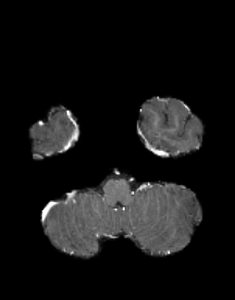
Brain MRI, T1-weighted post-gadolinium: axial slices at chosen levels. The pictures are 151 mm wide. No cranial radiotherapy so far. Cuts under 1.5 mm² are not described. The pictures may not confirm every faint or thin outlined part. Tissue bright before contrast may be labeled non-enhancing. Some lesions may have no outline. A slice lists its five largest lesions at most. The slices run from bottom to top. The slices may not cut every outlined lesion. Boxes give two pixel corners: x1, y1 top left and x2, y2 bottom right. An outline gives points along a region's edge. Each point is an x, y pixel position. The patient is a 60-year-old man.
Slice 1: No lesion marked on this slice.
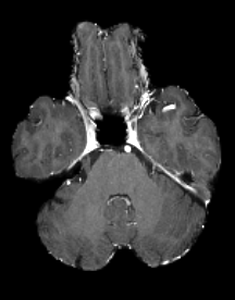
Slice 2: No metastasis is outlined at this level.
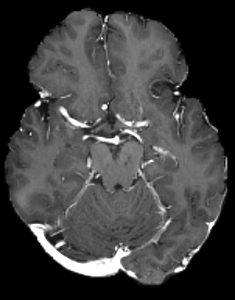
Slice 3: No metastasis recorded here.
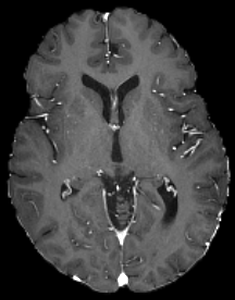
Slice 4: No metastasis is outlined at this level.
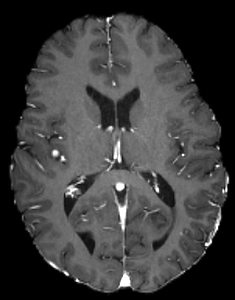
Slice 5: Enhancing metastasis in the right cerebral hemisphere, 6 × 5 mm, outline 53,149 57,149 59,152 57,157 51,155 51,151.
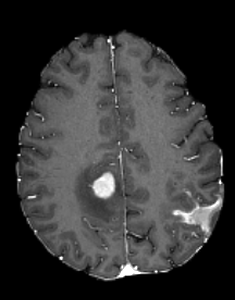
Slice 6: Enhancing mass in the right frontoparietal region, 19 × 16 mm, outline 105,171 111,171 115,177 116,188 111,198 100,199 94,195 92,185 94,180; enhancing tissue at the cavity margin over the left parietal region, 20 mm from end to end in three parts, parts at outline 173,210 192,211 189,214 183,214 180,217 175,217 171,214 171,211 and outline 184,188 188,188 188,189 192,192 192,196 191,197 184,192 and outline 193,200 196,200 196,201 199,203 200,207 196,207 196,205 193,202; surgical cavity in the left parieto-occipital region, 33 × 20 mm; outline 217,198 221,198 217,210 218,214 210,232 208,232 206,236 198,236 194,232 177,225 181,214 188,214 196,207 204,209.
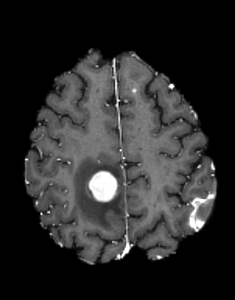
Slice 7: Metastasis in the right frontoparietal region, 21 × 20 mm, outline 98,171 109,171 119,182 119,192 109,202 94,200 89,190 89,181; enhancing lesion in the left frontal lobe, 3 mm, box x1=133 y1=88 x2=137 y2=93; enhancement along the surgical cavity over the left parietal region, 25 mm from end to end in two parts, parts at outline 191,222 196,225 198,225 200,222 203,222 204,223 200,229 197,229 196,230 191,227 190,225 and outline 210,195 213,195 213,198 208,200 205,206 202,204 197,204 193,207 192,201 196,198 206,199; surgical cavity in the left parieto-occipital region, 21 × 12 mm; outline 210,198 214,199 214,203 207,221 202,222 199,225 194,225 191,221 193,207 197,203 203,203 205,205 207,200.
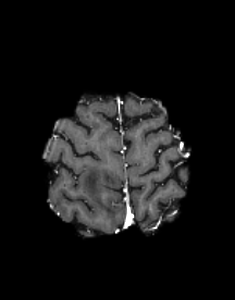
Slice 8: No metastasis recorded here.
- Number of metastases: three; total tumor volume 6.1 mL.
- The largest by volume lies in the right frontoparietal region and measures 24 × 20 mm.
- Surgical cavity in the left parieto-occipital region, 33 × 20 mm, with 1.7 mL of enhancing tissue at its margin.